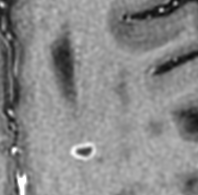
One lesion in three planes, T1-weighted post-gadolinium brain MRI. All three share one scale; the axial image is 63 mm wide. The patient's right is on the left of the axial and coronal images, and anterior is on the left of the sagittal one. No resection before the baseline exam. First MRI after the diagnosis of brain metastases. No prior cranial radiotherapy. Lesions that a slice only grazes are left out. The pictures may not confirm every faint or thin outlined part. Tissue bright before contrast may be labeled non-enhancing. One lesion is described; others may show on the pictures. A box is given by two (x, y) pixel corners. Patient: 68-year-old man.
Axial: 10 × 8 mm, box (69, 139)-(98, 162).
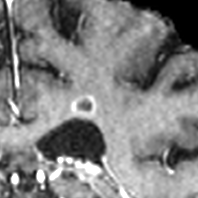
Coronal: 10 × 8 mm, box (69, 96)-(98, 118).
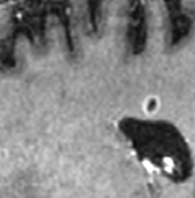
Sagittal: 8 × 8 mm, box (139, 96)-(162, 118).
The images show an enhancing lesion in the left frontoparietal region. Overall size: 10 × 8 mm axially, 7 mm craniocaudally; volume 0.27 mL. The non-enhancing core makes up 17% of its volume.